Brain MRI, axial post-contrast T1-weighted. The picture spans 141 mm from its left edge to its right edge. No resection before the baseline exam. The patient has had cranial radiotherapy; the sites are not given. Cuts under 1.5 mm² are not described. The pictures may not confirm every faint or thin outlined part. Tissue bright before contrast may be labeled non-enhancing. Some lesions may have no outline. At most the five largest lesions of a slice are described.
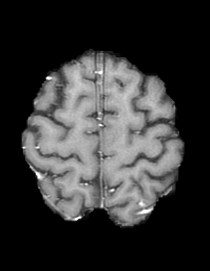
- In the left parietal lobe there is a metastasis, 6 × 5 mm.